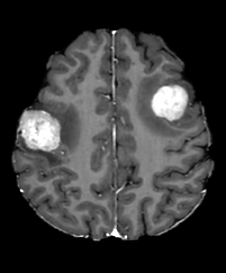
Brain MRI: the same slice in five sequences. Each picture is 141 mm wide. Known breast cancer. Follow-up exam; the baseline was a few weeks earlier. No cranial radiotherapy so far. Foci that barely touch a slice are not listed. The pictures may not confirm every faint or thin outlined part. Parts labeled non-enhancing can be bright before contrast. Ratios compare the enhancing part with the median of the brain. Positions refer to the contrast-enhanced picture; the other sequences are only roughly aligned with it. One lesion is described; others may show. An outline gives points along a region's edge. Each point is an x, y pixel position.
Contrast-enhanced T1-weighted image.
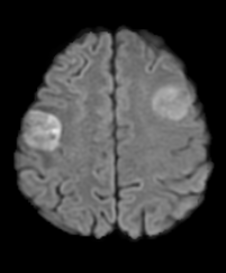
Diffusion-weighted image.
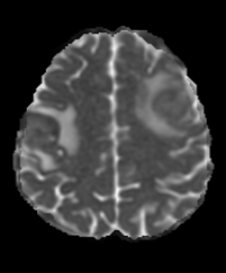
ADC map.
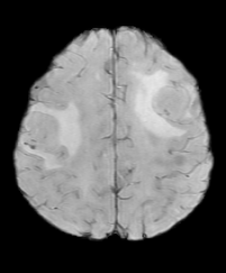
Susceptibility-weighted image.
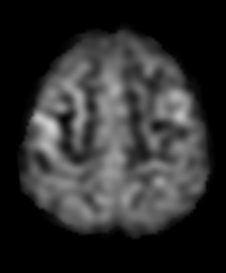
ASL perfusion image.
- In the right frontoparietal region there is an enhancing mass, 31 × 26 mm. Location in the picture: outline (30, 110) (48, 111) (60, 121) (62, 140) (55, 151) (32, 151) (26, 146) (19, 126) (21, 115).
- The ADC of the enhancing part is about 1.0 times that of brain.
- The ASL signal of the enhancing part is about 1.5 times that of brain.